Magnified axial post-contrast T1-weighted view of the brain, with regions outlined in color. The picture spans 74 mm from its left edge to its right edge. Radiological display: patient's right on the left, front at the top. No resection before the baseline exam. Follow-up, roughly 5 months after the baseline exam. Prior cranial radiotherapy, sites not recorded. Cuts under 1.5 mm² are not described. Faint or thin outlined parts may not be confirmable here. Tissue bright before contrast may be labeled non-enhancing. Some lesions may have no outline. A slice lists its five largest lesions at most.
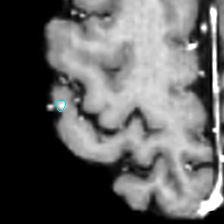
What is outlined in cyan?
An enhancing nodule, 4 mm, lies in the right parietal lobe.